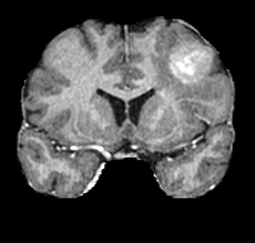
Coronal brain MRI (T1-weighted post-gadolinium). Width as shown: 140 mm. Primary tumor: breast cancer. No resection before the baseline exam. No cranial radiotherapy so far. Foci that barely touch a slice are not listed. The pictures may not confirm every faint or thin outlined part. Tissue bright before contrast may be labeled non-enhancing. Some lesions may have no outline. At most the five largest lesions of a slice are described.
A metastasis, 27 × 24 mm, lies in the left frontal lobe.